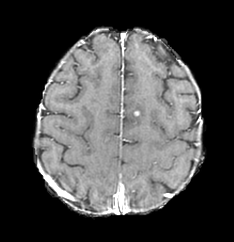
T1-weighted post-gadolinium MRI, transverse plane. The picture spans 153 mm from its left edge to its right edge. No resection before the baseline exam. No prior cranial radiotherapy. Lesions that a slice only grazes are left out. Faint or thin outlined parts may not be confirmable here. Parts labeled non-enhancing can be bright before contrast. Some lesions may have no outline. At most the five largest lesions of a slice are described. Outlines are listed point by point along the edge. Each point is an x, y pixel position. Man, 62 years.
There is an enhancing nodule in the left frontal lobe, measuring 6 × 5 mm. Location in the picture: outline (134, 110) (140, 110) (141, 112) (140, 116) (134, 117) (133, 115).